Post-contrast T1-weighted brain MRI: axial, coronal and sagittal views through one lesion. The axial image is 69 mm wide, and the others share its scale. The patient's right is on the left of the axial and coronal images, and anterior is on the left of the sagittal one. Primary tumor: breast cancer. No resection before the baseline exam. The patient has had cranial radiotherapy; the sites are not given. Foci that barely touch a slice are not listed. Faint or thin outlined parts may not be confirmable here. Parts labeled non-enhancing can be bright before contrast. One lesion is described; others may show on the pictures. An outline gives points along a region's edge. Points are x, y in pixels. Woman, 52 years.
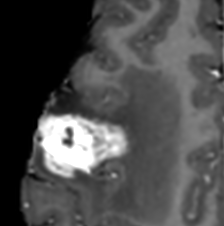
Axial: 29 × 22 mm, outline (66, 112) (121, 126) (126, 131) (126, 154) (89, 175) (79, 173) (70, 178) (51, 175) (44, 162) (38, 119) (44, 113) (53, 116).
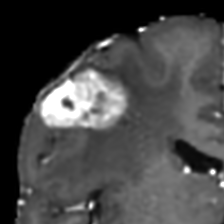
Coronal: 28 × 20 mm, outline (88, 66) (127, 88) (129, 107) (119, 123) (109, 131) (46, 127) (39, 118) (45, 88) (60, 84).
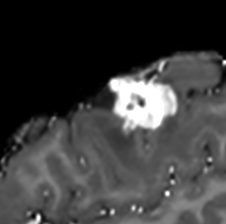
Sagittal: 23 × 19 mm, outline (113, 78) (140, 78) (170, 85) (178, 95) (176, 115) (163, 126) (125, 133) (112, 111) (114, 94) (109, 82).
Findings: There is an enhancing metastasis in the right frontoparietal region. Overall size: 29 × 22 mm axially, 20 mm craniocaudally; volume 5.2 mL.